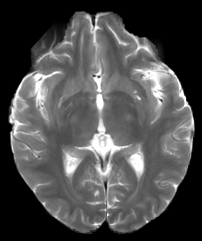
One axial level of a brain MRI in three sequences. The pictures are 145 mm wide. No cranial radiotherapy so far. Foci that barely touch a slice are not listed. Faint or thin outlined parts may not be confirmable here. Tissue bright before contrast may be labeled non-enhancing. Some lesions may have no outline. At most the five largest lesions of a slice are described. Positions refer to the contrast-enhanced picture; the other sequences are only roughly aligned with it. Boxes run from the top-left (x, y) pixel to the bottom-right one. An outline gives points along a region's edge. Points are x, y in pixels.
T2-weighted image.
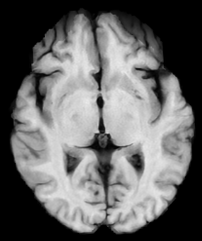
Unenhanced T1-weighted image.
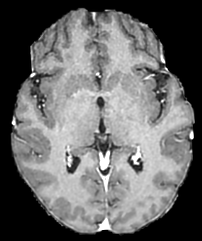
Contrast-enhanced T1-weighted image.
A plaque-like enhancing deposit, 35 mm from end to end in three parts, lies over the right parieto-occipital region. Its enhancement is faint at this level. In the picture: parts at box (38, 197) to (43, 202) and outline 52,211 55,215 59,219 53,216 50,212 and (66, 224). Over the left parieto-occipital region there is a sheet-like enhancing lesion, 32 mm from end to end in four parts. Its enhancement is faint at this level. Location in the picture: largest parts at (161, 212) and box (166, 209) to (169, 212) and box (172, 193) to (174, 197). There is a faint lesion in the left cerebral hemisphere, measuring 2 mm. Location in the picture: box (180, 180) to (182, 182). In the left temporal lobe there is a poorly enhancing lesion, 7 × 2 mm in two parts. In the picture: parts at box (185, 169) to (187, 172) and box (187, 163) to (189, 168).